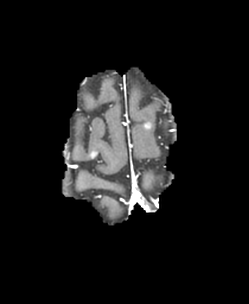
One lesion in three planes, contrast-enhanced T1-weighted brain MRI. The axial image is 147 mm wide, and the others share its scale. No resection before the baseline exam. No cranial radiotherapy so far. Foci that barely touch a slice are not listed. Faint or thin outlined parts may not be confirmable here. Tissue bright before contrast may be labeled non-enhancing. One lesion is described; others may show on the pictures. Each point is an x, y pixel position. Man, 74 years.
Axial: 6 × 4 mm, (147, 125).
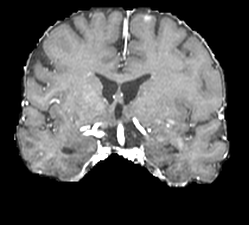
Coronal: 6 × 4 mm, (146, 17).
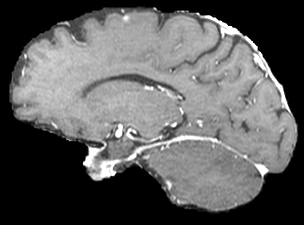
Sagittal: 5 × 4 mm, (126, 17).
Findings: The images show an enhancing nodule in the left frontal lobe. It measures 6 × 4 mm in the axial plane and 4 mm in total height, with a volume of 0.05 mL.